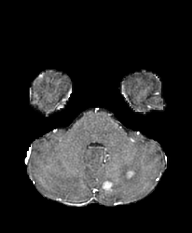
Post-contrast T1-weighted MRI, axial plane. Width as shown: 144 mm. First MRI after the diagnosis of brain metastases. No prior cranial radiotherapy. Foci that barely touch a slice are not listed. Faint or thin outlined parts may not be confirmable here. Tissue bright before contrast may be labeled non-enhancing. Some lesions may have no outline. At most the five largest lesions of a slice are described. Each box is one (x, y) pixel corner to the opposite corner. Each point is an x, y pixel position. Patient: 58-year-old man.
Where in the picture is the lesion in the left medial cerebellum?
Box (102, 181) to (113, 191).
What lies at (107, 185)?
An enhancing lesion in the left medial cerebellum measures 9 × 8 mm.
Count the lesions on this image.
Two: 9 × 8 mm in the left medial cerebellum and 7 × 6 mm in the left cerebellar hemisphere.